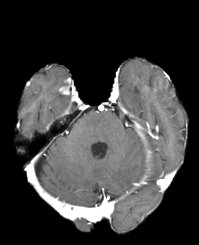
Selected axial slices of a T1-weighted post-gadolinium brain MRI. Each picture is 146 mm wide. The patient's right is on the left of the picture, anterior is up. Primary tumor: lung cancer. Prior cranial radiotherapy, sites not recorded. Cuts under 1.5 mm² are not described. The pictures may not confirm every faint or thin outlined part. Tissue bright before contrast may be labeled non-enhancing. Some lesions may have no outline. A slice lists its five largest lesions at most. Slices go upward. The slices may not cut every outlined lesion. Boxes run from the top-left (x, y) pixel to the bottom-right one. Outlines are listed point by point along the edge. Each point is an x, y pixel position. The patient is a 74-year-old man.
Slice 1: Thin, surface-based enhancing metastasis over the right temporal region, 14 × 9 mm, box (59, 77) to (71, 96).
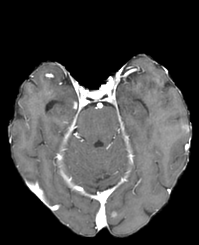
Slice 2: Metastasis in the right temporal lobe, 6 × 3 mm, box (74, 101) to (77, 109); enhancing lesion near the midline, 5 × 5 mm, box (111, 211) to (118, 218); metastasis in the left temporal lobe, 7 × 5 mm, box (182, 125) to (190, 133).
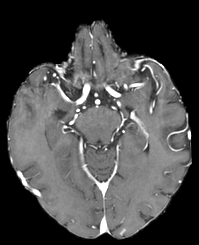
Slice 3: Enhancing lesion in the right frontal lobe, 6 × 3 mm, box (74, 75) to (78, 83); enhancing metastasis in the left occipital lobe, 7 × 4 mm, box (119, 228) to (126, 236).
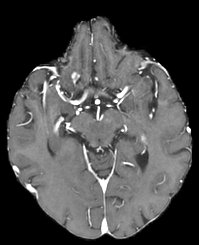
Slice 4: Enhancing metastasis in the right frontal lobe, 9 × 7 mm, box (71, 72) to (80, 84).
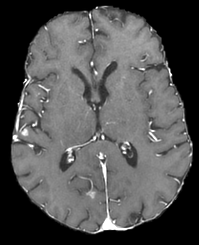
Slice 5: Enhancing lesion in the right temporal lobe, 7 × 7 mm, box (20, 128) to (29, 137); enhancing lesion in the right parieto-occipital region, 6 × 5 mm, box (89, 191) to (96, 199).
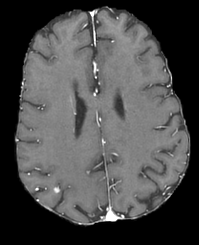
Slice 6: Metastasis in the right parietal lobe, 6 × 5 mm, box (53, 187) to (60, 194).
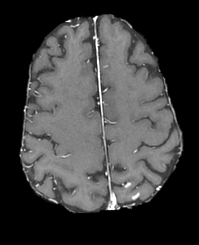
Slice 7: Enhancing nodule in the left parietal lobe, 6 × 3 mm, box (124, 181) to (131, 188); enhancing metastasis in the left parietal lobe, 8 × 5 mm, box (131, 192) to (140, 201).
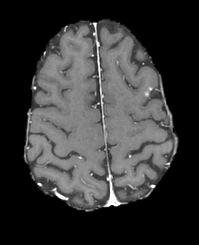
Slice 8: Faint lesion in the left parietal lobe, 2 mm, box (141, 174) to (144, 177); metastasis in the left frontal lobe, 8 × 5 mm, box (144, 87) to (153, 97).
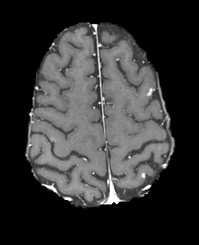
Slice 9: Lesion in the right frontoparietal region, 3 mm, box (51, 138) to (55, 141); enhancing nodule in the left parietal lobe, 5 × 4 mm, box (141, 173) to (146, 179); enhancing metastasis in the left frontal lobe, 7 × 5 mm, box (146, 88) to (153, 96).
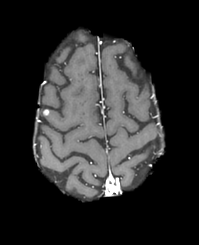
Slice 10: Enhancing metastasis in the right frontal lobe, 6 × 5 mm, box (42, 109) to (50, 116).
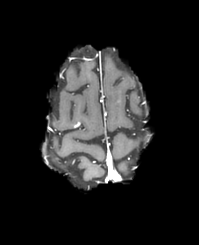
Slice 11: Metastasis in the right frontal lobe, 6 × 4 mm, box (74, 121) to (81, 128); lesion in the left frontal lobe, 2 mm, box (118, 99) to (121, 102).
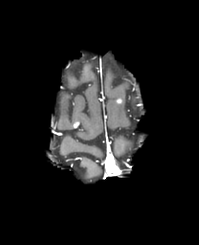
Slice 12: Metastasis in the right frontal lobe, 6 × 5 mm, box (73, 121) to (80, 128); enhancing metastasis in the left frontal lobe, 5 × 5 mm, box (116, 98) to (122, 104).
- Outlined metastases on these slices: 17.
- The largest by volume, 14 × 9 mm, is over the right temporal region.